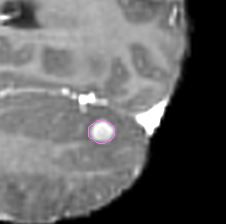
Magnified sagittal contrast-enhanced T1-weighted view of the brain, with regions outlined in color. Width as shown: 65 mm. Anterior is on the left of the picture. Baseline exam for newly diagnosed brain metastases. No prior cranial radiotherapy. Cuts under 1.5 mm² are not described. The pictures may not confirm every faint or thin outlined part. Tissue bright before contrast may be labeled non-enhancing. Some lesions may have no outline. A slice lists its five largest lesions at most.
Magenta: tumor.
There is an enhancing metastasis in the left cerebellar hemisphere, measuring 8 × 7 mm.